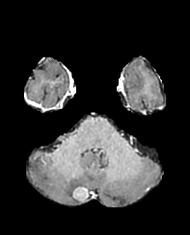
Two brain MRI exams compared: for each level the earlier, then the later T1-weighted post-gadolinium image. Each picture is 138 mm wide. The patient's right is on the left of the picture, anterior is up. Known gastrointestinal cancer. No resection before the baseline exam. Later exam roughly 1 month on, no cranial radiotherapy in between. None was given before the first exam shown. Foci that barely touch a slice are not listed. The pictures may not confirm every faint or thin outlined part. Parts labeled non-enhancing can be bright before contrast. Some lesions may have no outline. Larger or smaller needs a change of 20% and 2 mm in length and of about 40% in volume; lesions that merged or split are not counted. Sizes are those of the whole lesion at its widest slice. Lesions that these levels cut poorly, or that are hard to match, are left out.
Level 1, earlier: lesion in the right cerebellar hemisphere, 13 mm.
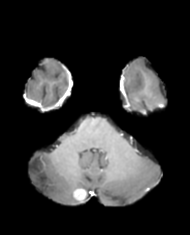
Level 1, later: the lesion in the right cerebellar hemisphere measures 12 mm against 13 mm before (volume 0.88 to 0.69 mL).
{"outlined metastases": "1 earlier, 1 later", "their volume": "0.88 to 0.69 mL"}